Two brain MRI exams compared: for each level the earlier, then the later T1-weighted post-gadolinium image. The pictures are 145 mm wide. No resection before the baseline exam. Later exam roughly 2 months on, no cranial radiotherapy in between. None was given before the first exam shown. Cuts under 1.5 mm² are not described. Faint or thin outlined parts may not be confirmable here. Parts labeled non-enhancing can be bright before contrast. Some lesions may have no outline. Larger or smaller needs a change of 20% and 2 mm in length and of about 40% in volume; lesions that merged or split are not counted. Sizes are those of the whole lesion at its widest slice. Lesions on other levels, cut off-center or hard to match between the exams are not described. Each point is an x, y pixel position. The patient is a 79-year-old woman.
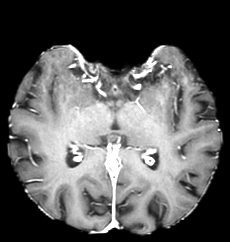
Level 1, earlier: lesion in the right temporal lobe, 3 mm, faint, (33, 152).
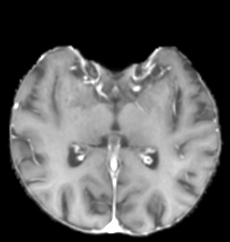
Level 1, later: the lesion in the right temporal lobe is not outlined any more (3 mm before).
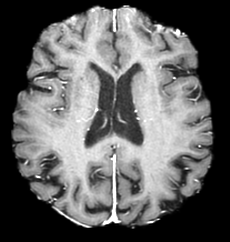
Level 2, earlier: lesion in the right frontal lobe, 3 mm, (50, 79).
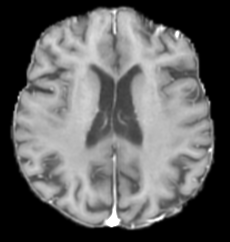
Level 2, later: the lesion in the right frontal lobe has no outline now; it measured 3 mm.
{"outlined metastases": "2 earlier, 0 later", "their volume": "0.02 to 0 mL", "changes": "two no longer outlined"}